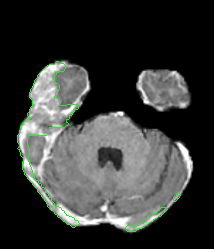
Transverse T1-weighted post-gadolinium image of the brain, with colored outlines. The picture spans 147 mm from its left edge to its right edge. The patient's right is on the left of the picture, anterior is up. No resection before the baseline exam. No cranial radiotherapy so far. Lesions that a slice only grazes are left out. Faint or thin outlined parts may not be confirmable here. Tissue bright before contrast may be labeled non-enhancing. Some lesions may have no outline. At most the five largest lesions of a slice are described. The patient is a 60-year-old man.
Green: tumor.
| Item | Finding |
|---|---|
| Lesion 1 | thin, surface-based enhancing metastasis on both sides of the midline, 130 mm from end to end in three parts |